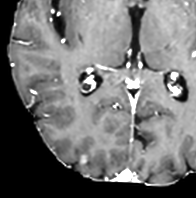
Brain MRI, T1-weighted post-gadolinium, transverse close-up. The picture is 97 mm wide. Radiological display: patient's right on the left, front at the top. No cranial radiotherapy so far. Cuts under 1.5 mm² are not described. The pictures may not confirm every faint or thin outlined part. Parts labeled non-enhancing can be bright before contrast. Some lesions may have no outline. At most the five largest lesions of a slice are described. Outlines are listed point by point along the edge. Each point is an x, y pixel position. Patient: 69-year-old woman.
An enhancing nodule, 7 × 5 mm, lies in the right parieto-occipital region. In the picture: outline 81,154 90,156 84,167 78,164.